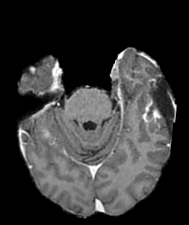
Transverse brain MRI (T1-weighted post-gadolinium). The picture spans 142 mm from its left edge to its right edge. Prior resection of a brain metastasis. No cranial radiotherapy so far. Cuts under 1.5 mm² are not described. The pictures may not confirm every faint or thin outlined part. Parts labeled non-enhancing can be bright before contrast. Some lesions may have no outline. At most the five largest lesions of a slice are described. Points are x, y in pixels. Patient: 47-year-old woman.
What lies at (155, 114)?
Enhancement along the surgical cavity, 40 × 15 mm in three parts, lies in the left temporal lobe.